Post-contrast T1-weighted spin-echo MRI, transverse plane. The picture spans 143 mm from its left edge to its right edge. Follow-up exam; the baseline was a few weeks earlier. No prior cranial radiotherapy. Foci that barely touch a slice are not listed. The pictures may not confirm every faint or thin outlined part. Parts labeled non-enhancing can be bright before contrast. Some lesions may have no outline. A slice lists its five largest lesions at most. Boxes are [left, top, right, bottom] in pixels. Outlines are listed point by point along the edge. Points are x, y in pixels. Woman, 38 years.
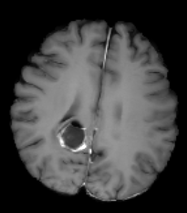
There is a surgical cavity in the right cerebral hemisphere, 24 × 20 mm on this slice. Position: box [61, 118, 88, 149]. There is enhancement along the surgical cavity in the right cerebral hemisphere, measuring 25 × 22 mm in two parts. In the picture: parts at outline 86,131 88,131 88,138 89,139 88,146 86,146 85,148 84,149 82,149 81,151 76,151 75,152 68,152 66,151 66,150 64,149 63,144 61,143 58,139 58,136 60,135 63,136 63,138 66,140 66,144 71,148 74,149 78,146 80,146 82,143 86,141 85,141 85,133 and box [61, 127, 68, 131].